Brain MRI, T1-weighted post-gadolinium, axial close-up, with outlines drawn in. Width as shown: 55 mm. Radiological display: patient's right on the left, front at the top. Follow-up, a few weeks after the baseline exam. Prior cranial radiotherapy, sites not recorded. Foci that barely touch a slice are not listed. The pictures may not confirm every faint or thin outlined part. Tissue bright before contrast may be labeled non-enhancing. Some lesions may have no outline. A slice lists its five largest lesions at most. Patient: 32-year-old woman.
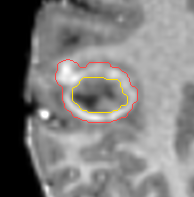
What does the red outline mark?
In the right frontoparietal region there is an enhancing metastasis, 25 × 18 mm. It is ring-enhancing.
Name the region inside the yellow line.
The non-enhancing core, 16 × 11 mm.